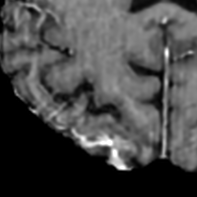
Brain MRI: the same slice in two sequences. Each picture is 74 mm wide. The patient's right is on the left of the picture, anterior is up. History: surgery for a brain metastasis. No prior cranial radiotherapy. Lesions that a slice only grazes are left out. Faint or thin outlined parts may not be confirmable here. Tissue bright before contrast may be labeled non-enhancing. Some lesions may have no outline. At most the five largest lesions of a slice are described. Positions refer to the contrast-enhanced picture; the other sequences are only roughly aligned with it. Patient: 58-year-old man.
T1-weighted post-gadolinium image.
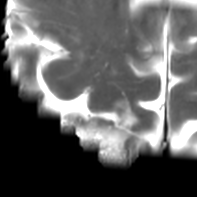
T2-weighted image.
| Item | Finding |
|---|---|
| Cavity | in the right frontoparietal region, 8 × 6 mm |
| Lesion 1 | enhancement along the surgical cavity over the right frontoparietal region, 32 mm from end to end in three parts, edema 12 × 5 mm beside it |